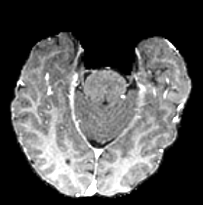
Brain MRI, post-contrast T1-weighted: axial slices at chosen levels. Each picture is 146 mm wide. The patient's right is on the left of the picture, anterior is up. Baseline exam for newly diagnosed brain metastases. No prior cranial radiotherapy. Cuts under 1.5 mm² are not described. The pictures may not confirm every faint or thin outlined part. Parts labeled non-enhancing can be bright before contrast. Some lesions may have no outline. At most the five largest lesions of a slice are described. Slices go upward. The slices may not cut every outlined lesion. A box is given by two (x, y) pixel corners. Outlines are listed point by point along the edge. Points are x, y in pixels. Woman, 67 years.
Slice 1: No lesion marked on this slice.
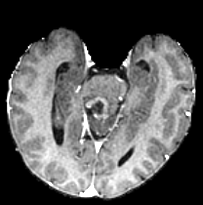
Slice 2: Enhancement along the surgical cavity in the brainstem, 19 × 15 mm; surgical cavity on the right, 9 × 8 mm.
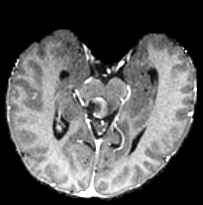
Slice 3: Enhancement along the surgical cavity in the brainstem, 16 mm long and up to 6 mm thick; surgical cavity on the right, 15 × 11 mm.
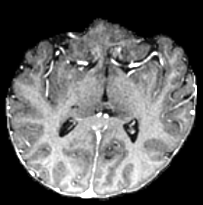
Slice 4: No metastasis is outlined at this level.
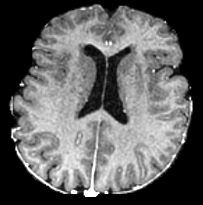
Slice 5: No metastasis recorded here.
- Surgical cavity on the right, 15 × 11 mm, with 1.7 mL of enhancing tissue at its margin.